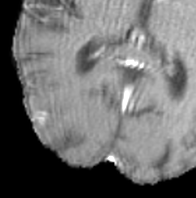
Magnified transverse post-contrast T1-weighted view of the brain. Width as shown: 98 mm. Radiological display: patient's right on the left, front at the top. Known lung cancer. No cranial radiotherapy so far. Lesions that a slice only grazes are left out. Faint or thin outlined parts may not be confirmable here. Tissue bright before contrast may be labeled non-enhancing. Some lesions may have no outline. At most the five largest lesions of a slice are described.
An enhancing lesion, 8 × 7 mm, lies in the right parieto-occipital region.